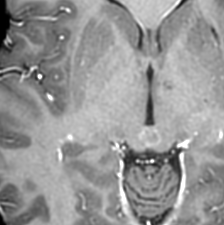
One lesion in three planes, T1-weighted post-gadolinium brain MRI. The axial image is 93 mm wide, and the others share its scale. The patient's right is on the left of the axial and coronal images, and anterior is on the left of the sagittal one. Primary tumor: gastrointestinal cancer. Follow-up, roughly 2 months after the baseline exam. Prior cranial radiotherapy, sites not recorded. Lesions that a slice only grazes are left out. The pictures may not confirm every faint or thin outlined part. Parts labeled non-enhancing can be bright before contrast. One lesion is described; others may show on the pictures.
Axial: 11 × 9 mm, faint.
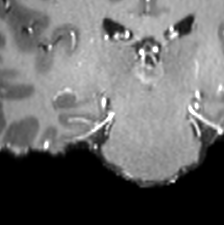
Coronal: 13 × 8 mm, faint.
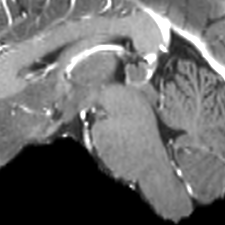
Sagittal: 15 × 11 mm in two parts.
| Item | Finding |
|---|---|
| Lesion | enhancing lesion near the midline |
| Size | 11 × 9 mm axial, 10 mm high, 0.43 mL |